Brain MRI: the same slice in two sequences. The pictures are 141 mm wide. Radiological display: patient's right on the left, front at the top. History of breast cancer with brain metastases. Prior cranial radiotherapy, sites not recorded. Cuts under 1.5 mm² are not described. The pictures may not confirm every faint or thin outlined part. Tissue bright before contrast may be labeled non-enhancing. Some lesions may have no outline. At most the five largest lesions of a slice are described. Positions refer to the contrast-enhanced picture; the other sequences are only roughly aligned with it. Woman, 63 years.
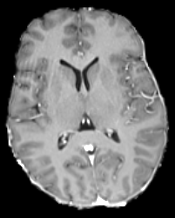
Contrast-enhanced T1-weighted image.
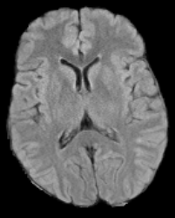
T2 FLAIR image.
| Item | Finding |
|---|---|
| Lesion 1 | thin, surface-based enhancing metastasis on the right, 85 mm from end to end in two parts |
| Lesion 2 | thin, surface-based enhancing metastasis over the left cerebral hemisphere, 135 mm from end to end in two parts |